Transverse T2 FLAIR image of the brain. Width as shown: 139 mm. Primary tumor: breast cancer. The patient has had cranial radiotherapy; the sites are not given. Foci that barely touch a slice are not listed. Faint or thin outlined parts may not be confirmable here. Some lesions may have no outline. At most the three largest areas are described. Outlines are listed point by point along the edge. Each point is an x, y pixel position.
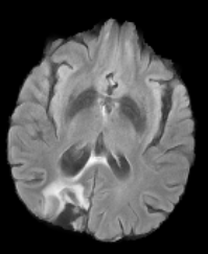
The surgical cavity in the right parieto-occipital region is bordered by 38 × 31 mm of bright signal, edema or treatment change. Extent of the bright signal: outline 78,174 82,174 78,182 85,189 84,193 88,200 87,209 78,206 77,197 73,192 69,189 65,189 60,194 58,200 61,209 55,210 44,217 39,211 39,204 42,201 40,198 43,189 57,176 72,178.